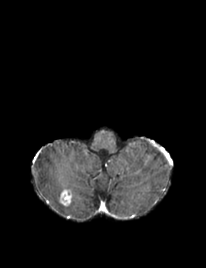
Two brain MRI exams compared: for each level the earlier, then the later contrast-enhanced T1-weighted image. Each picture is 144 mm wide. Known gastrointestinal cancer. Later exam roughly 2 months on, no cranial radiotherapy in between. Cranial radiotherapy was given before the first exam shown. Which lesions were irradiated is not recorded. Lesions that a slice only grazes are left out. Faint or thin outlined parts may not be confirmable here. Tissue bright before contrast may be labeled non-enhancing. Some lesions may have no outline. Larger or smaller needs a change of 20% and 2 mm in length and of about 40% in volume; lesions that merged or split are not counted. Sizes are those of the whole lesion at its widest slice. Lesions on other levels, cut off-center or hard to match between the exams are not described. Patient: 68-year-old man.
Level 1, earlier: lesion in the right cerebellar hemisphere, 13 mm.
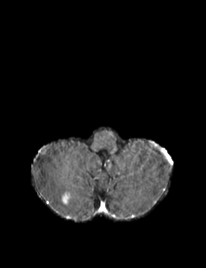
Level 1, later: the lesion in the right cerebellar hemisphere has shrunk from 13 to 10 mm (volume 0.54 to 0.21 mL).
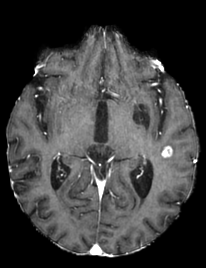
Level 2, earlier: lesion in the left temporal lobe, 11 mm.
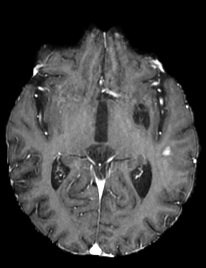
Level 2, later: the lesion in the left temporal lobe is smaller: 8 mm, previously 11 mm (volume 0.34 to 0.13 mL).
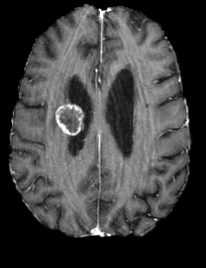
Level 3, earlier: lesion in the right cerebral hemisphere, 25 mm.
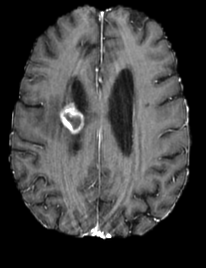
Level 3, later: the lesion in the right cerebral hemisphere measures 23 mm, previously 25 mm (volume 5.9 to 4.1 mL).
Among the lesions described: two smaller.